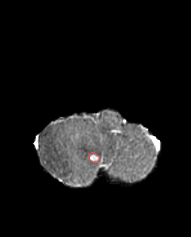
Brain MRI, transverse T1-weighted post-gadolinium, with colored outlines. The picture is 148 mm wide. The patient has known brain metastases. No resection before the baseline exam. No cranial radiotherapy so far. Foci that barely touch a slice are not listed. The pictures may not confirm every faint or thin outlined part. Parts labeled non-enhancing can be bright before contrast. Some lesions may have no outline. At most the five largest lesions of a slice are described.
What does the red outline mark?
An enhancing lesion in the right medial cerebellum measures 8 × 7 mm.